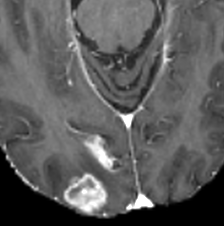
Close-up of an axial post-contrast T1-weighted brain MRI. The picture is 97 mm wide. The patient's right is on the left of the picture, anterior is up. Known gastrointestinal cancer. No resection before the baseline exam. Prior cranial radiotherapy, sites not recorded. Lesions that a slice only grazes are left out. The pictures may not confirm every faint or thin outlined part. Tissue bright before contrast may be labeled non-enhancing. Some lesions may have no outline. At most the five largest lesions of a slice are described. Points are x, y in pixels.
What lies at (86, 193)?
A lesion in the right parieto-occipital region measures 20 × 18 mm. It has a part labeled non-enhancing.